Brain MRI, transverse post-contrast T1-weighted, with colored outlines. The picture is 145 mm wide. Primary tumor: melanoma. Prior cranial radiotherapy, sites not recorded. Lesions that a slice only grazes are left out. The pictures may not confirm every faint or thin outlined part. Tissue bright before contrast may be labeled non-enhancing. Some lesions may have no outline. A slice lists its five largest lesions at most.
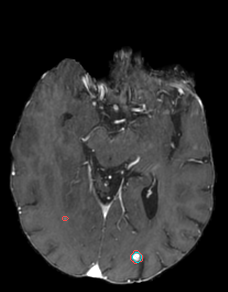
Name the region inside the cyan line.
The part labeled non-enhancing, 6 × 6 mm.
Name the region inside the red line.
A lesion in the right temporo-occipital region measures 3 mm. It barely stands out from the surrounding brain here. There is a lesion in the left parieto-occipital region, measuring 8 × 8 mm. It has a part labeled non-enhancing.